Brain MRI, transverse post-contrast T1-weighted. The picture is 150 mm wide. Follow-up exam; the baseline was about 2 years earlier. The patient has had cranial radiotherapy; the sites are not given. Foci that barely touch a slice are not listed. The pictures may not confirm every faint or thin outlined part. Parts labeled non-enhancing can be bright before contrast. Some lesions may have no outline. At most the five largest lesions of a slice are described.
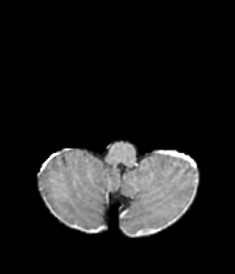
{"lesions on this slice": 2, "lesion 1": "plaque-like enhancing deposit over the right cerebellar hemisphere, 44 mm from end to end in three parts", "lesion 2": "plaque-like enhancing deposit over the left cerebellar hemisphere, 63 mm from end to end in two parts"}